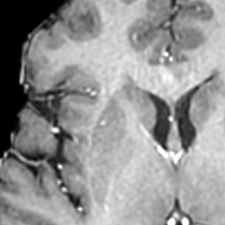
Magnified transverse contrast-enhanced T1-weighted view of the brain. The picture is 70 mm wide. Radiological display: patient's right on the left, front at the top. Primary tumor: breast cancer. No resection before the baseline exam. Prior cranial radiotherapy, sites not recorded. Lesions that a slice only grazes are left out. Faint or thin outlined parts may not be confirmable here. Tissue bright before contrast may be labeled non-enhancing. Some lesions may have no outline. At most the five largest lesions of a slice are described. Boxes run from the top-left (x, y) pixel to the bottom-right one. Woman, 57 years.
A lesion, 3 mm, lies in the right fronto-insular region. It is faint on this slice. Location in the picture: box (73, 127) to (80, 134).